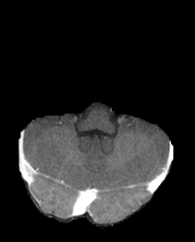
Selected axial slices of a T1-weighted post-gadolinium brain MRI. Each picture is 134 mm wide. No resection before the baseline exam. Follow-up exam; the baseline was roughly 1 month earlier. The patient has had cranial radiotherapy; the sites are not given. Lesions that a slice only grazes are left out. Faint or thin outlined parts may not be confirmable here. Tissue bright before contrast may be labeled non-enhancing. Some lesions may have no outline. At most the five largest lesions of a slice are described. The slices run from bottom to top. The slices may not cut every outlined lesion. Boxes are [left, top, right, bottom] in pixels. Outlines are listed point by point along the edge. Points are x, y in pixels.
Slice 1: No lesion marked on this slice.
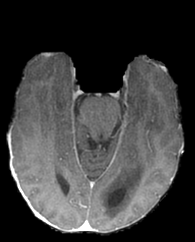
Slice 2: Thin, surface-based enhancing metastasis over the right cerebral hemisphere, 72 mm from end to end in two parts.
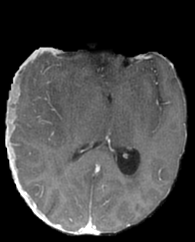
Slice 3: Thin, surface-based enhancing metastasis over the right cerebral hemisphere, 128 mm long and up to 8 mm thick.
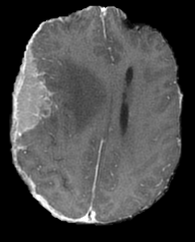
Slice 4: Sheet-like enhancing lesion over the right cerebral hemisphere, 149 mm from end to end in four parts.
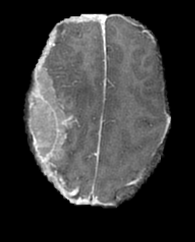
Slice 5: Thin, surface-based enhancing metastasis over the right cerebral hemisphere, 131 mm from end to end in two parts.
{"metastasis": "single, 149 × 52 mm over the right cerebral hemisphere, 89 mL"}